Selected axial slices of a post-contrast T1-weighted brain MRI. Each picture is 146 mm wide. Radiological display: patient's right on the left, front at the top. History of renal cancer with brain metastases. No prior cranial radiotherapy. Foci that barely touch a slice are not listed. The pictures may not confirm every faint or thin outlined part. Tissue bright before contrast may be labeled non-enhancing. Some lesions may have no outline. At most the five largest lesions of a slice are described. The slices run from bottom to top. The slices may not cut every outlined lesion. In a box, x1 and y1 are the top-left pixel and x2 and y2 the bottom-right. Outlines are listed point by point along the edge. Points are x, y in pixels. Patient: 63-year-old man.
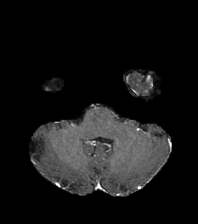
Slice 1: No metastasis recorded here.
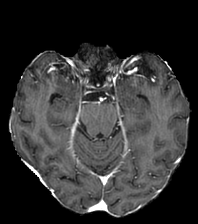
Slice 2: No metastasis recorded here.
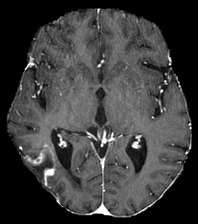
Slice 3: Enhancing tissue at the cavity margin in the right cerebral hemisphere, 33 × 18 mm in two parts; surgical cavity in the right cerebral hemisphere, 30 × 22 mm.
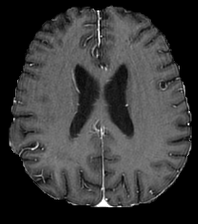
Slice 4: No metastasis recorded here.
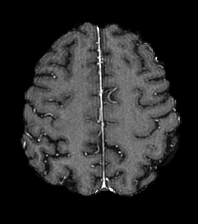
Slice 5: No lesion marked on this slice.
- Surgical cavity in the right cerebral hemisphere, 30 × 23 mm, with 2.3 mL of enhancing tissue at its margin.